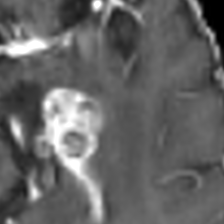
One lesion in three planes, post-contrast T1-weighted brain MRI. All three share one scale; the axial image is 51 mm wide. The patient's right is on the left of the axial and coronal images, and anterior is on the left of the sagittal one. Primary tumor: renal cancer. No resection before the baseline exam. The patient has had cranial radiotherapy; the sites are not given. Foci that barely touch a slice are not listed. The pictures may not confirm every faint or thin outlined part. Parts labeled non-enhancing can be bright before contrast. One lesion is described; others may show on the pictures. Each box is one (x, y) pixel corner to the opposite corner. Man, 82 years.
Axial: 20 × 16 mm, box (36, 89) to (106, 176).
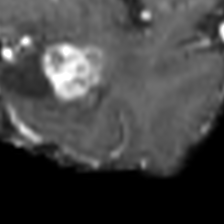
Coronal: 16 × 15 mm, box (42, 45) to (102, 102).
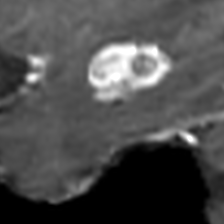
Sagittal: 20 × 14 mm, box (89, 42) to (170, 102).
The images show an enhancing lesion in the left cerebral hemisphere. Overall size: 20 × 16 mm axially, 13 mm craniocaudally; volume 1.9 mL. About 7% of the lesion does not enhance.